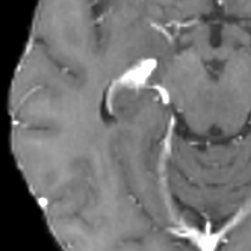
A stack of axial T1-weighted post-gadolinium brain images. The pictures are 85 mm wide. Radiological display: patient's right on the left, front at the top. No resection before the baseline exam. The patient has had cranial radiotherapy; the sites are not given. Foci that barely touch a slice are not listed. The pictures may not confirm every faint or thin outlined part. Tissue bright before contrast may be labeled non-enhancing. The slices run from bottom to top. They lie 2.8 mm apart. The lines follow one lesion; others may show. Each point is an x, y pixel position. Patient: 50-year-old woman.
Slice 1: the lesion has no outline here.
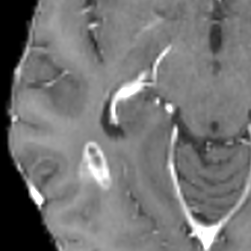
Slice 2: 18 × 11 mm, (93, 168).
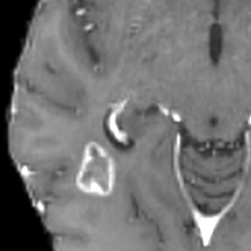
Slice 3: 20 × 16 mm, with a non-enhancing core, (97, 175).
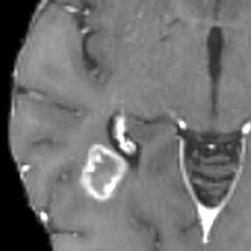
Slice 4: 20 × 17 mm, with a non-enhancing core, (99, 177).
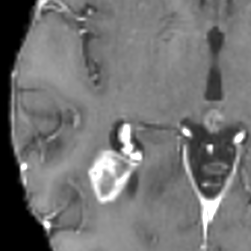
Slice 5: 19 × 16 mm, with a non-enhancing core, (107, 175).
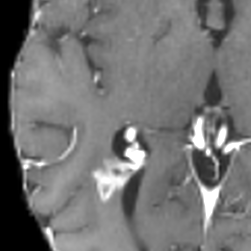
Slice 6: 16 × 11 mm, (109, 180).
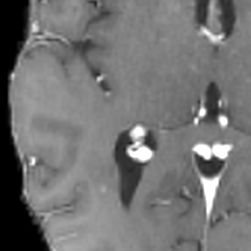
Slice 7: 2 mm, faint, (102, 187).
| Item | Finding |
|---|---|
| Lesion | metastasis in the right temporo-occipital region |
| Size | 20 × 17 mm axial, 17 mm high, 2.4 mL |
| Non-enhancing core | 21% |